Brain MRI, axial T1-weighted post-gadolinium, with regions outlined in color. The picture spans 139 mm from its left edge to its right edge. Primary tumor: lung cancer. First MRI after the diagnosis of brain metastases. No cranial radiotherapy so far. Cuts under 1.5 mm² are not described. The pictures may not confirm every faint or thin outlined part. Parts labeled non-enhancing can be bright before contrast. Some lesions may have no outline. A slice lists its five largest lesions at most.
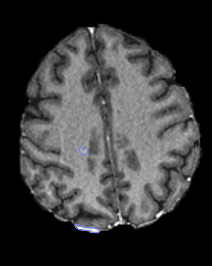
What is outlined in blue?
A sheet-like enhancing lesion over the right parieto-occipital region measures 17 mm long and up to 3 mm thick. In the right frontoparietal region there is a faint lesion, 6 × 5 mm.